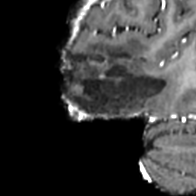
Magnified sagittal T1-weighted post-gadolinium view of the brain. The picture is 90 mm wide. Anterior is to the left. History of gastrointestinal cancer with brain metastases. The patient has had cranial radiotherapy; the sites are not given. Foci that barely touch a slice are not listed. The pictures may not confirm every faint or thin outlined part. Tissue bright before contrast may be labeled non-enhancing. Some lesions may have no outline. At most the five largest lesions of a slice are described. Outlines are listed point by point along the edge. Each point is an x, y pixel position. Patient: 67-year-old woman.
There is a surgical cavity in the right temporal lobe, 43 × 24 mm on this slice. Position: outline (113, 64) (124, 65) (128, 72) (138, 77) (153, 75) (167, 83) (158, 95) (147, 100) (143, 109) (129, 111) (134, 112) (129, 115) (123, 115) (122, 109) (118, 115) (112, 115) (110, 109) (100, 114) (87, 114) (78, 109) (90, 99) (84, 94) (83, 81) (103, 80) (104, 72).